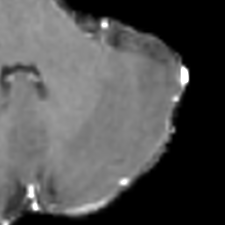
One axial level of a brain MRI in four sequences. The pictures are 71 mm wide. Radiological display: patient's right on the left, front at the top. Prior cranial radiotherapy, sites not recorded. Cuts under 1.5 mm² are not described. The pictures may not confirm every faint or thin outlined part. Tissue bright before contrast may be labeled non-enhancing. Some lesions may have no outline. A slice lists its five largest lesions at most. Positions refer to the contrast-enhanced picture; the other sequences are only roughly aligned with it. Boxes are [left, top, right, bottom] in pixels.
Contrast-enhanced T1-weighted image.
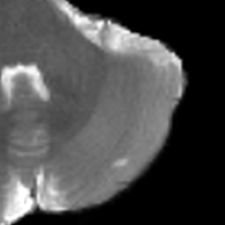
T2-weighted image.
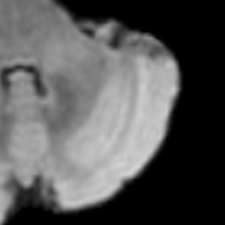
FLAIR image.
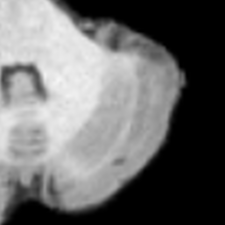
Unenhanced T1-weighted image.
{"cavity": "in the left cerebellar hemisphere, 5 × 3 mm; box [112, 159, 126, 168]"}